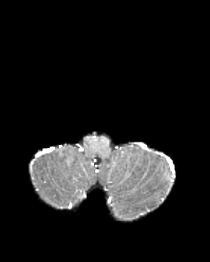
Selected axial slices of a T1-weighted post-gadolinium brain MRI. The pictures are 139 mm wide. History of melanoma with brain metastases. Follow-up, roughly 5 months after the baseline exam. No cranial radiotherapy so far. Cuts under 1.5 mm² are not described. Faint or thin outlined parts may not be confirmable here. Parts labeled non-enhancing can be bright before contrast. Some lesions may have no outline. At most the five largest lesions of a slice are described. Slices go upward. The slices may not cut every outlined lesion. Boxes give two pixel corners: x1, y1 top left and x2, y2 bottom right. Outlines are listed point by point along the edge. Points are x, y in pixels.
Slice 1: No lesion marked on this slice.
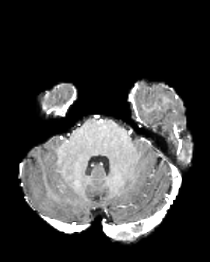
Slice 2: No lesion marked on this slice.
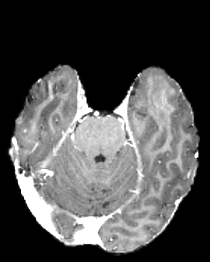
Slice 3: No metastasis is outlined at this level.
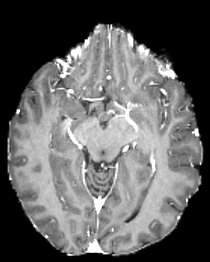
Slice 4: Enhancing lesion in the right temporo-insular region, 4 mm, (51, 90).
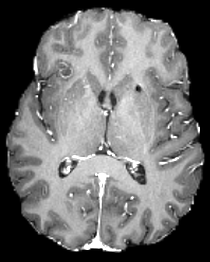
Slice 5: Enhancing metastasis in the left deep gray matter, 3 mm, (138, 84); enhancing metastasis in the left fronto-insular region, 2 mm, (156, 76).
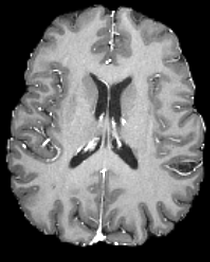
Slice 6: Faint lesion in the left fronto-insular region, 3 mm, (156, 89).
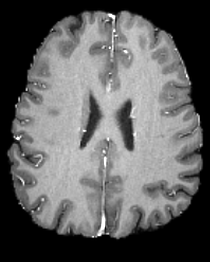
Slice 7: Enhancing lesion in the left frontal lobe, 4 mm, (125, 51).
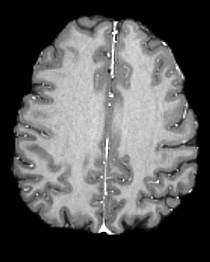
Slice 8: Enhancing metastasis in the right frontal lobe, 4 mm, (33, 96); enhancing nodule in the left frontoparietal region, 4 mm, (183, 141); poorly enhancing lesion in the left parietal region, 3 mm, (193, 171).
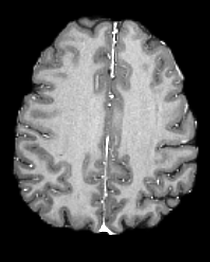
Slice 9: Metastasis in the right frontal lobe, 2 mm, (32, 97); enhancing lesion in the left frontoparietal region, 5 × 3 mm, (183, 141).
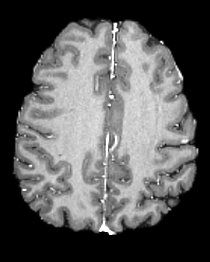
Slice 10: Metastasis in the right frontal lobe, 2 mm, (32, 97); enhancing nodule in the left frontoparietal region, 5 × 3 mm, (183, 141).
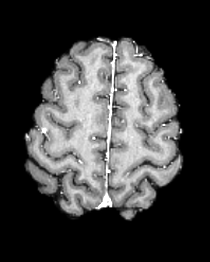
Slice 11: Enhancing nodule in the right frontal lobe, 4 mm, (44, 130).
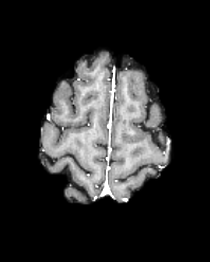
Slice 12: No metastasis is outlined at this level.
Outlined metastases on these slices: nine. The largest by volume, 5 × 3 mm, is in the left frontoparietal region.